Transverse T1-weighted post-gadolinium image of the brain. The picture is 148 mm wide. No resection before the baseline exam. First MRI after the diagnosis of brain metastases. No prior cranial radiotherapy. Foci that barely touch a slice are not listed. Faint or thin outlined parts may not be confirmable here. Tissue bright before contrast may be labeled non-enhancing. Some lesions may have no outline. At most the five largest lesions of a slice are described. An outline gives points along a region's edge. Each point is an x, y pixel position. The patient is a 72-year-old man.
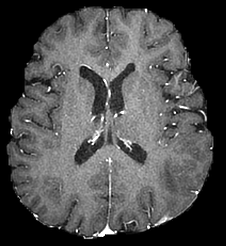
An enhancing lesion in the left parieto-occipital region measures 8 × 4 mm. Location in the picture: outline (167, 215) (168, 216) (169, 216) (168, 218) (168, 219) (164, 223) (162, 223) (161, 224) (159, 224) (159, 221) (160, 220) (160, 219).